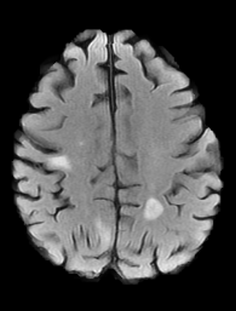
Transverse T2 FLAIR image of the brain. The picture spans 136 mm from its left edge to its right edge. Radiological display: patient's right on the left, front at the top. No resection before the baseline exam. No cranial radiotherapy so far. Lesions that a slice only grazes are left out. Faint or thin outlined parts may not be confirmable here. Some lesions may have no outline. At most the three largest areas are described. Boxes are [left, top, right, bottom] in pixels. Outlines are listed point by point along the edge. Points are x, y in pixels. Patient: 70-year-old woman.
{"edema 1": "15 × 10 mm; box [47, 155, 71, 171]", "edema 2": "16 × 9 mm in the right parieto-occipital region; box [96, 218, 111, 242]", "edema 3": "13 × 7 mm in the left parietal lobe; outline 160,205 162,205 162,214 157,217 156,219 147,220 144,218 144,212 146,212 148,215 152,217 155,217 160,212"}